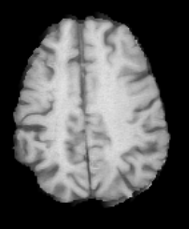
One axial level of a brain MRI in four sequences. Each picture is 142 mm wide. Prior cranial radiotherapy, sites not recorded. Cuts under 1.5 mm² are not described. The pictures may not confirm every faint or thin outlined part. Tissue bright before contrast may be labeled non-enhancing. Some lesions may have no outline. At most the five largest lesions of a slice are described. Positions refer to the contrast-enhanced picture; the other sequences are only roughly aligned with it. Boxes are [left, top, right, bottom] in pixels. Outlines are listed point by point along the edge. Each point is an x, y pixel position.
Unenhanced T1-weighted image.
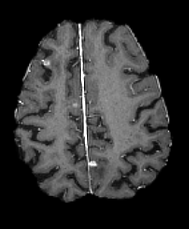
Post-contrast T1-weighted image.
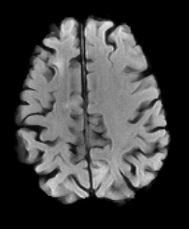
T2 FLAIR image.
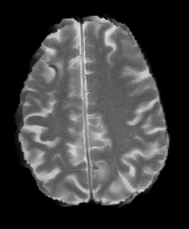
T2-weighted image.
This slice shows three metastases. A metastasis, 6 × 6 mm, lies in the right frontal lobe. Position: outline 48,60 51,62 50,66 44,66 44,61. An enhancing metastasis, 5 mm, lies in the paramedian frontal region. Edema of 6 × 3 mm is outlined next to it on this slice. In the picture: box [72, 103, 78, 107]. There is an enhancing metastasis in the paramedian parietal region, measuring 6 × 5 mm. Bright T2/FLAIR signal (edema or treatment change) of 10 × 8 mm surrounds it. In the picture: outline 92,161 97,162 97,166 90,166 89,162.